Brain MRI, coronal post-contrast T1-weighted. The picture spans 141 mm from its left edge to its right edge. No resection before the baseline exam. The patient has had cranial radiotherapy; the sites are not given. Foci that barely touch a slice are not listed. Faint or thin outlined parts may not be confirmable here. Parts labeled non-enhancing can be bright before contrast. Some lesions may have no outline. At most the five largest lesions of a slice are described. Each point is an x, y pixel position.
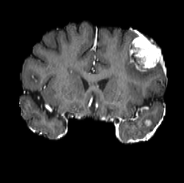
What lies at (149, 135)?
A sheet-like enhancing lesion, 44 mm from end to end in six parts, lies over the left frontotemporal region.
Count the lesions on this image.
Two: 44 mm from end to end in six parts over the left frontotemporal region and 47 × 25 mm in the left frontal lobe.